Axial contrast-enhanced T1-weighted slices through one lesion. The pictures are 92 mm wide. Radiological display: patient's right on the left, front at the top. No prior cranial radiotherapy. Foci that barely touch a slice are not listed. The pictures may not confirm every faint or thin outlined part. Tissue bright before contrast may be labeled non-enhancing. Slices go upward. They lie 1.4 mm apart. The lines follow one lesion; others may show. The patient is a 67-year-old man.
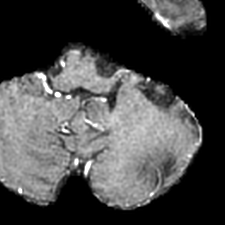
Slice 1: the lesion has no outline here.
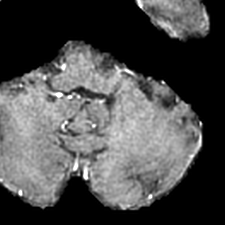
Slice 2: the lesion has no outline here.
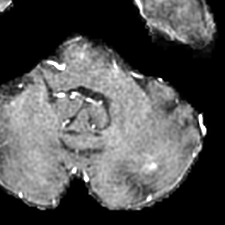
Slice 3: 8 × 6 mm.
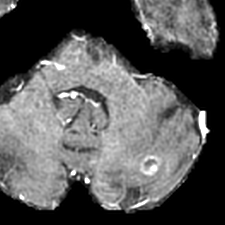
Slice 4: 10 × 9 mm, with a non-enhancing core.
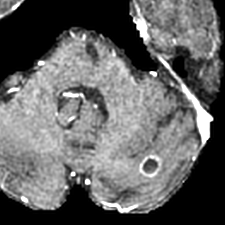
Slice 5: 11 × 10 mm, with a non-enhancing core.
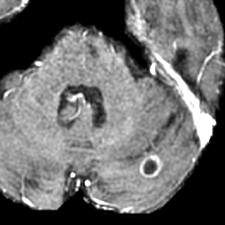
Slice 6: 11 × 10 mm, with a non-enhancing core.
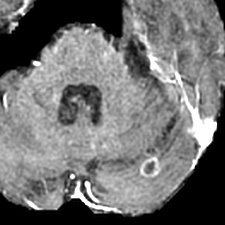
Slice 7: 10 × 9 mm, with a non-enhancing core.
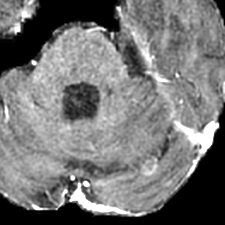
Slice 8: 9 × 7 mm.
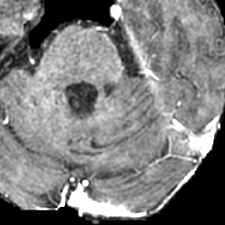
Slice 9: the lesion has no outline here.
- The images show an enhancing metastasis in the left cerebellar hemisphere.
- Overall size: 11 × 10 mm axially, 10 mm craniocaudally; volume 0.49 mL.
- The non-enhancing core makes up 19% of its volume.